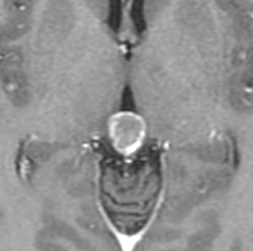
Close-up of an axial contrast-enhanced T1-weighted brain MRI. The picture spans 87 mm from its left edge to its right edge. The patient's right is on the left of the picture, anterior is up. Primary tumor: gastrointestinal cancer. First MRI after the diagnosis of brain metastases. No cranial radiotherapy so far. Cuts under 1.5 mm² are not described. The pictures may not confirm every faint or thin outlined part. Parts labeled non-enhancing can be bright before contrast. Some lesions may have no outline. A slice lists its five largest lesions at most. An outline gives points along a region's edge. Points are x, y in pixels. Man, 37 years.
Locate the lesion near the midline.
Outline 117,111 140,116 147,126 144,144 132,156 116,152 107,137 107,121.
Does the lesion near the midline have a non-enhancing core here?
No non-enhancing core is outlined in it.
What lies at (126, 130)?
A metastasis, 16 × 14 mm, lies near the midline.